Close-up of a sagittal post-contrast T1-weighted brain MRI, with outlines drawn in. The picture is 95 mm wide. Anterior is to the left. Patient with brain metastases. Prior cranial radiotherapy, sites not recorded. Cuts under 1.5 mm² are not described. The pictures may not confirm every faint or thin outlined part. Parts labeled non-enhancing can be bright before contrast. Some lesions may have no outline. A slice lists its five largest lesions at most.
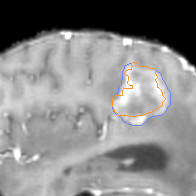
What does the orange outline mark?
The part labeled non-enhancing, 28 × 24 mm.
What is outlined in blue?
A lesion in the right frontoparietal region measures 30 × 29 mm. It has a part labeled non-enhancing.